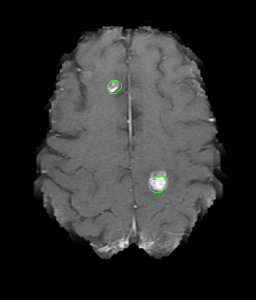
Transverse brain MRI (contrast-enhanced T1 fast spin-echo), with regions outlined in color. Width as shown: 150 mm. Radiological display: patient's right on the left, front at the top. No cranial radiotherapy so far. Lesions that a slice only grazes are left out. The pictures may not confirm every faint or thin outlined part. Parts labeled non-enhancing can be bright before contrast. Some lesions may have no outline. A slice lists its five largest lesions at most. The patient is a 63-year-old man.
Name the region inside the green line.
An enhancing metastasis, 8 × 7 mm, lies in the right frontal lobe. There is a metastatic lesion in the left frontoparietal region, measuring 11 × 8 mm.